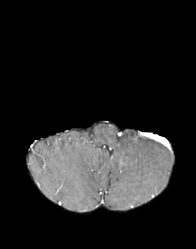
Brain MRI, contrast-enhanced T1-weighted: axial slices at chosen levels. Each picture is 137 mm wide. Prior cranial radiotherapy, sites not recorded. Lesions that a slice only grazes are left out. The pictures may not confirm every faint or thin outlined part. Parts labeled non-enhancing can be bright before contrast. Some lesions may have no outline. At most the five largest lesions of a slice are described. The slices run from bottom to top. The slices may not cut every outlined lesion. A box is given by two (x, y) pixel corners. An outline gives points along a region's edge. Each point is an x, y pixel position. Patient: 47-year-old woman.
Slice 1: No metastasis recorded here.
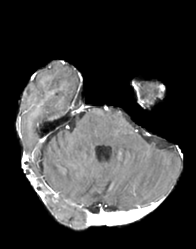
Slice 2: No metastasis recorded here.
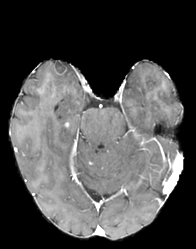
Slice 3: Lesion in the right temporal lobe, 6 × 5 mm; metastasis in the right medial cerebellum, 5 mm.
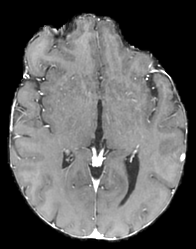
Slice 4: No metastasis recorded here.
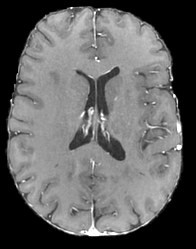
Slice 5: No metastasis is outlined at this level.
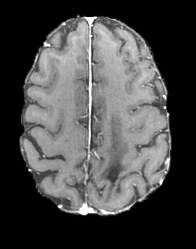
Slice 6: Faint lesion in the paramedian frontal region, 4 mm, box (98, 88)-(102, 93).
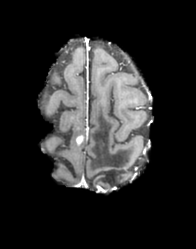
Slice 7: Metastasis in the right frontal lobe, 10 × 6 mm.
The exam shows four outlined metastases, 0.37 mL in all. The largest by volume, 10 × 6 mm, is in the right frontal lobe. Supratentorial: three; infratentorial: one.